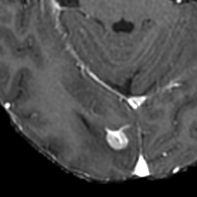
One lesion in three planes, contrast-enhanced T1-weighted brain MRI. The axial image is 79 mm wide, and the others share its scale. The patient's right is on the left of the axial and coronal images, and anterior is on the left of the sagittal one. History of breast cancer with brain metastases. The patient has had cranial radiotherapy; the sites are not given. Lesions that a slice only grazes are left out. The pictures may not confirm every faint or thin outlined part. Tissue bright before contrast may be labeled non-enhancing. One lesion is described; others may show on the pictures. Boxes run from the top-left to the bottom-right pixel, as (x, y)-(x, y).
Axial: 10 × 9 mm, box (106, 129)-(130, 151).
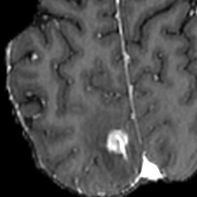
Coronal: 11 × 10 mm, box (105, 129)-(130, 154).
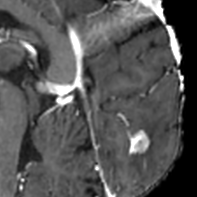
Sagittal: 11 × 9 mm, box (129, 129)-(151, 154).
- The images show an enhancing nodule in the right occipital lobe.
- It measures 10 × 9 mm in the axial plane and 10 mm in total height, with a volume of 0.44 mL.